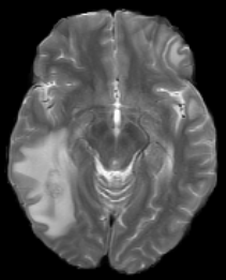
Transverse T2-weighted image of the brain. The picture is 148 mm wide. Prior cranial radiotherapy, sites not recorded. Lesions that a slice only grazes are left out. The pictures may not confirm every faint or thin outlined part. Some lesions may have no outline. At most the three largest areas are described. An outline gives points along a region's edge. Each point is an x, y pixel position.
Edema of 74 × 48 mm surrounds a 25 × 19 mm lesion in the right cerebral hemisphere. Extent of the bright signal: outline (63, 128) (69, 134) (69, 164) (78, 169) (78, 183) (73, 190) (76, 225) (62, 239) (49, 240) (44, 235) (46, 227) (33, 223) (27, 214) (32, 203) (12, 176) (12, 164) (19, 156) (19, 148) (35, 144), except outline (51, 164) (61, 165) (62, 170) (72, 179) (67, 196) (62, 200) (47, 200) (41, 193) (47, 175) (47, 166). Edema of 22 × 15 mm surrounds a 4 mm lesion in the left frontal lobe. Extent of the bright signal: outline (175, 36) (182, 41) (182, 49) (189, 55) (189, 60) (178, 70) (170, 68) (166, 62) (166, 46). A further patch of bright signal, 21 × 9 mm, borders the same lesion. Extent of the bright signal: outline (161, 26) (166, 27) (171, 35) (164, 37) (165, 49) (161, 56) (156, 57) (153, 47).